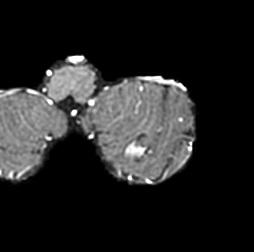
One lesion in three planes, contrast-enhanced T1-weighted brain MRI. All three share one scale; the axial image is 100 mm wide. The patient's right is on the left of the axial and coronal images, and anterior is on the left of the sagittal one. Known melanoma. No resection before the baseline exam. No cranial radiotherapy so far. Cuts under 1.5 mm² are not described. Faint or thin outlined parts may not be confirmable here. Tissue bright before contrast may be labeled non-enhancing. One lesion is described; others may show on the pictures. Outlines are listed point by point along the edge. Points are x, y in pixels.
Axial: 15 × 12 mm, outline 148,135 158,137 162,149 158,158 151,165 146,168 137,167 133,163 134,156 130,152 128,159 124,155 124,149 129,142 141,140.
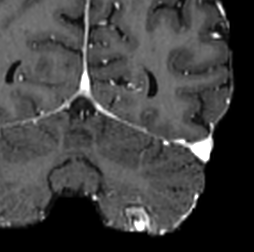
Coronal: 16 × 12 mm, outline 129,197 135,197 139,201 148,197 151,207 160,210 160,224 150,222 145,228 138,228 135,217 124,212 128,206.
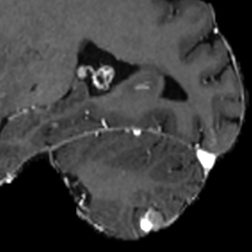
Sagittal: 13 × 10 mm, outline 151,197 164,202 167,210 166,217 165,219 155,219 150,228 143,228 142,221 138,217 139,210.
Findings: The images show a lesion in the left cerebellar hemisphere. Overall size: 15 × 12 mm axially, 12 mm craniocaudally; volume 0.70 mL. The part labeled non-enhancing makes up 96% of its volume.